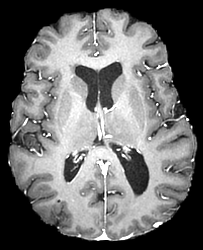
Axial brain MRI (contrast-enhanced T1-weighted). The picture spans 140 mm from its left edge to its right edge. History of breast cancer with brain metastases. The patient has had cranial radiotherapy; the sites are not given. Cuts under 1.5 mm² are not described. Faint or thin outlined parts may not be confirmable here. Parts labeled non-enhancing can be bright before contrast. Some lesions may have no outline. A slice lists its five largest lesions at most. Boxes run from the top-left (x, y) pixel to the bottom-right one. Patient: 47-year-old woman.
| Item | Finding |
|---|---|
| Lesion 1 | lesion in the right parieto-occipital region, 2 mm, faint; box (60, 198) to (62, 201) |